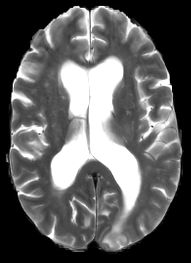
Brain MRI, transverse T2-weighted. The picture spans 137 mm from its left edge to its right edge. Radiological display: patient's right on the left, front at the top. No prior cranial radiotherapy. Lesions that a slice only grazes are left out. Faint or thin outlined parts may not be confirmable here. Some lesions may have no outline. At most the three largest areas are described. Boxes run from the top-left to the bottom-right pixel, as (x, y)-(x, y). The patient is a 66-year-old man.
Edema of 30 × 21 mm surrounds an 11 × 10 mm lesion in the left occipital lobe. Extent of the bright signal: box (102, 214)-(135, 251).